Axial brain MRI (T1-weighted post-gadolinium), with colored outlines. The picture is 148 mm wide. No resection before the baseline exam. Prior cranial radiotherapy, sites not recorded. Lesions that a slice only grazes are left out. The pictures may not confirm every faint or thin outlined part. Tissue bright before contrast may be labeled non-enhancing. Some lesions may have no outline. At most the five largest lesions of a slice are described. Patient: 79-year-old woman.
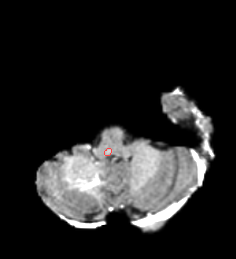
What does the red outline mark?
Enhancement along the surgical cavity in the brainstem measures 5 × 4 mm. It is faint on this slice.